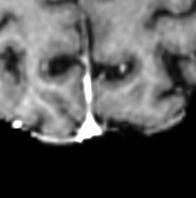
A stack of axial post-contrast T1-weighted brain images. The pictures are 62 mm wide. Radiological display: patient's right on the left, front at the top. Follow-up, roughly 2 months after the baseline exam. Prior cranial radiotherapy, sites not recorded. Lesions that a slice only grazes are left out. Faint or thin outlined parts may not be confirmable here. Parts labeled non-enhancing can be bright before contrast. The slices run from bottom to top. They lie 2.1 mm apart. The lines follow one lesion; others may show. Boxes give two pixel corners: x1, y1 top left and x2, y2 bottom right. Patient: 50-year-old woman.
Slice 1: the lesion has no outline here.
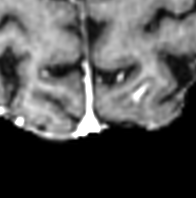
Slice 2: 8 × 4 mm, box x1=130 y1=82 x2=151 y2=104.
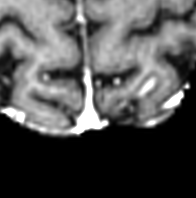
Slice 3: 9 × 4 mm, box x1=135 y1=75 x2=157 y2=97.
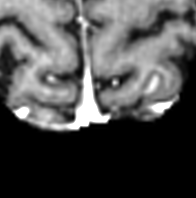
Slice 4: 8 × 4 mm, box x1=144 y1=73 x2=162 y2=95.
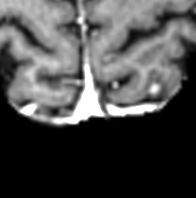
Slice 5: 5 × 5 mm, box x1=146 y1=82 x2=162 y2=97.
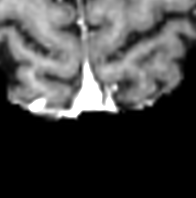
Slice 6: 2 mm, faint, box x1=151 y1=85 x2=157 y2=91.
The images show a metastasis in the left parietal lobe. It measures 9 × 4 mm in the axial plane and 10 mm in total height, with a volume of 0.18 mL.